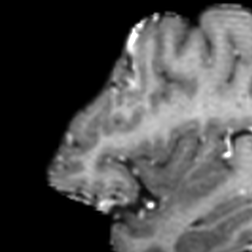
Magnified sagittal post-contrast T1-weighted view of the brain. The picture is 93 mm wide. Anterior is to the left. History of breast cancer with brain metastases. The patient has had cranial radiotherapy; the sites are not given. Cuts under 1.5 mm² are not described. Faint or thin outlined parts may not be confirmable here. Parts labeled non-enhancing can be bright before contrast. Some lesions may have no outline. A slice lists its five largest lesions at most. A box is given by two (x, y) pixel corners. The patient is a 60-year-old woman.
Postoperative cavity in the left frontal lobe, 18 × 12 mm. Position: box (110, 53)-(142, 102).